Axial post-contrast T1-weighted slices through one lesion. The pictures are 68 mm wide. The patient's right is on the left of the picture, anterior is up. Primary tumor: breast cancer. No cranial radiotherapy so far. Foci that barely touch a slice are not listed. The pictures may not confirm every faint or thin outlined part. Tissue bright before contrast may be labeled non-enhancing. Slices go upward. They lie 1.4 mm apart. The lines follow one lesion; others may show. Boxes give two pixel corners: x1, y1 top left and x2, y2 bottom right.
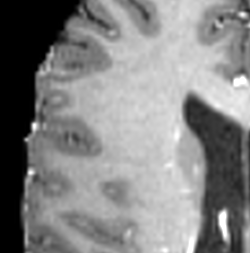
Slice 1: the lesion has no outline here.
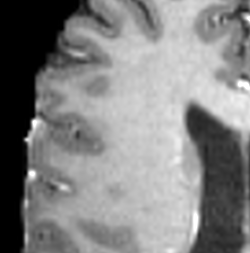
Slice 2: 6 × 5 mm, box x1=32 y1=120 x2=46 y2=138.
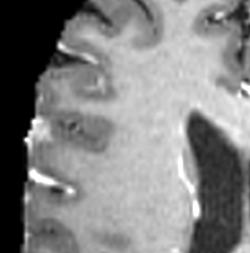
Slice 3: 9 × 7 mm, box x1=27 y1=115 x2=53 y2=146.
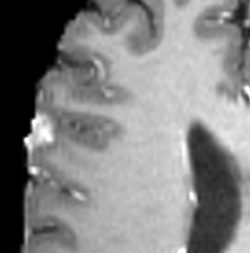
Slice 4: 9 × 7 mm, box x1=27 y1=115 x2=53 y2=146.
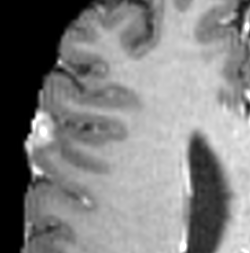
Slice 5: 11 × 7 mm, box x1=27 y1=112 x2=53 y2=149.
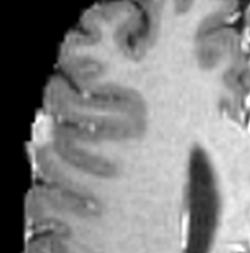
Slice 6: 11 × 7 mm, box x1=32 y1=112 x2=53 y2=149.
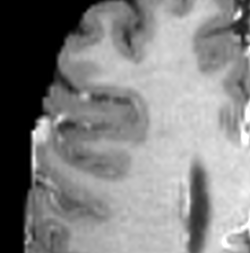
Slice 7: 7 × 5 mm, box x1=32 y1=120 x2=51 y2=141.
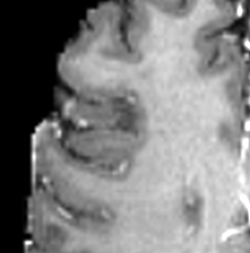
Slice 8: 6 × 2 mm, box x1=33 y1=121 x2=46 y2=141.
The images show an enhancing nodule in the right frontal region. It measures 11 × 7 mm in the axial plane and 10 mm in total height, with a volume of 0.34 mL.